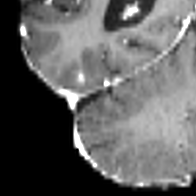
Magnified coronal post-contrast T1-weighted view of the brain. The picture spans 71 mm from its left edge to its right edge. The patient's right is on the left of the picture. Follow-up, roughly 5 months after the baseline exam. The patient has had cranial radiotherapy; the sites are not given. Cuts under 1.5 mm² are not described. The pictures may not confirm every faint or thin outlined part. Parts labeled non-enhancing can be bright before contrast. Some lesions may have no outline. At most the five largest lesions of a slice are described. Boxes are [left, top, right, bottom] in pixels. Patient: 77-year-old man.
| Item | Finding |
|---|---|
| Lesion 1 | enhancement along the surgical cavity in the right temporal lobe, 7 × 6 mm; box [71, 71, 85, 87] |